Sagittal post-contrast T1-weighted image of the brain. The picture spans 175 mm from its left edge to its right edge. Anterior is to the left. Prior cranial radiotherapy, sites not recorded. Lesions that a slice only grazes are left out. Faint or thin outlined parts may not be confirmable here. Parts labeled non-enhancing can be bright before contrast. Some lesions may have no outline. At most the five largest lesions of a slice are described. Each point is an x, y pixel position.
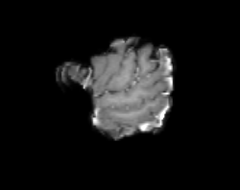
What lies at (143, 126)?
On the right there is a sheet-like enhancing lesion, 58 mm from end to end in four parts.